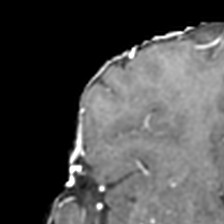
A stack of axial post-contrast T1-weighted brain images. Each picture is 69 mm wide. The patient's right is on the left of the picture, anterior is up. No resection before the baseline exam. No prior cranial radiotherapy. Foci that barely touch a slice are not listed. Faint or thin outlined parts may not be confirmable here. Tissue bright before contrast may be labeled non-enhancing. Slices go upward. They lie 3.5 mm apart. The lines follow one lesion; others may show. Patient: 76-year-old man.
Slice 1: the lesion has no outline here.
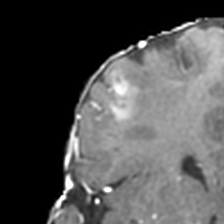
Slice 2: 16 × 10 mm.
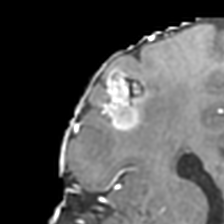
Slice 3: 20 × 18 mm, with a part labeled non-enhancing.
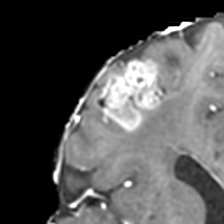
Slice 4: 23 × 19 mm, with a part labeled non-enhancing.
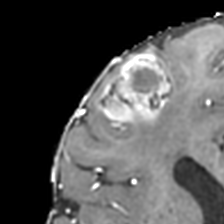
Slice 5: 26 × 21 mm, with a part labeled non-enhancing.
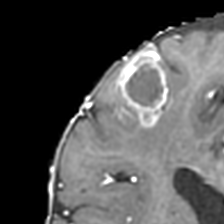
Slice 6: 26 × 19 mm, with a part labeled non-enhancing.
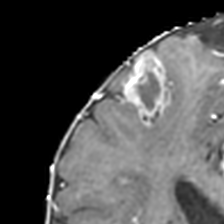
Slice 7: 25 × 15 mm, with a part labeled non-enhancing.
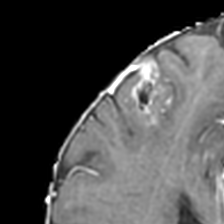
Slice 8: 20 × 10 mm, with a part labeled non-enhancing.
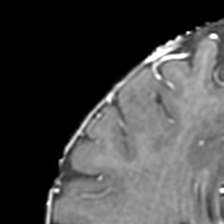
Slice 9: the lesion has no outline here.
Findings: There is a metastatic lesion in the right frontal lobe. It measures 26 × 21 mm in the axial plane and 25 mm in total height, with a volume of 5.8 mL. The part labeled non-enhancing makes up 36% of its volume.